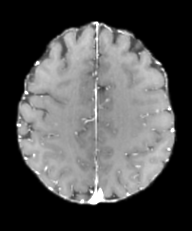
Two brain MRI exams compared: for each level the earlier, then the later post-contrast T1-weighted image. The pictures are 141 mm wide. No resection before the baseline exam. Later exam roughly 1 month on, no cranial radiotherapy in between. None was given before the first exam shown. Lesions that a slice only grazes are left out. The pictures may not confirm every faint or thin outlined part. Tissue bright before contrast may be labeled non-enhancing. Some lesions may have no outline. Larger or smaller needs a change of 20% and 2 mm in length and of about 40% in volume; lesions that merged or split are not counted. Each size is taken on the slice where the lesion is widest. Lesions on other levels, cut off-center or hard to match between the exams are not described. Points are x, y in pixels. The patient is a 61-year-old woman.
Level 1, earlier: lesion in the left frontoparietal region, 3 mm, faint, (158, 110).
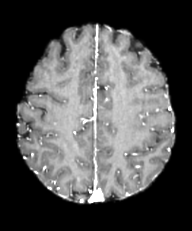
Level 1, later: the lesion in the right parietal lobe is new, measuring 4 mm, (78, 177); the lesion in the left frontoparietal region measures 3 mm against 3 mm before (volume 0.005 to 0.01 mL), (157, 110).
Among the lesions described: one new.